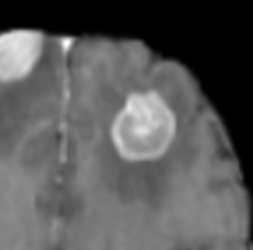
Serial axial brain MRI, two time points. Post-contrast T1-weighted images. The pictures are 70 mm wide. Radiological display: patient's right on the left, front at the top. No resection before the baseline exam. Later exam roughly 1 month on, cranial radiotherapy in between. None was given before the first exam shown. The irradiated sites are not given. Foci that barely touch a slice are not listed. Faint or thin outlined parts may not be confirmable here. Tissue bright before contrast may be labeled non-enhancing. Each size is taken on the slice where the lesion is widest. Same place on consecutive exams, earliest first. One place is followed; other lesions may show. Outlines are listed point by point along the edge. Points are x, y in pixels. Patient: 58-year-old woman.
First exam: 21 × 18 mm, 3.1 mL, outline (153, 90) (176, 116) (176, 140) (157, 161) (124, 161) (113, 145) (115, 117) (131, 93).
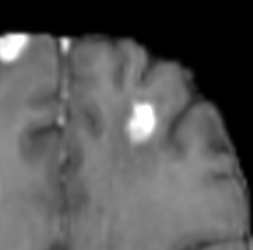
Second exam: 14 × 10 mm, 0.65 mL, outline (131, 103) (154, 105) (159, 120) (156, 137) (137, 148) (131, 148) (128, 136) (123, 132).
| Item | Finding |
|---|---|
| Lesion | lesion in the left frontal lobe |
| Second exam | has shrunk from 21 to 14 mm |